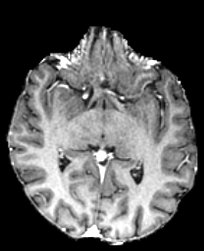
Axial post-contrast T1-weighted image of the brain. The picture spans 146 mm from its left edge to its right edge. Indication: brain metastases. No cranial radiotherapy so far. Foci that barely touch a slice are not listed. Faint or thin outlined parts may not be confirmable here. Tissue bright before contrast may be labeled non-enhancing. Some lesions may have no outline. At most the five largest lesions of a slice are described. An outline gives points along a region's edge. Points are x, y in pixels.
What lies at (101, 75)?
There is a metastasis in the paramedian frontal region, measuring 6 × 4 mm.
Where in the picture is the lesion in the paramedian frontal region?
Outline 99,74 103,74 105,78 103,81 101,81 101,78.